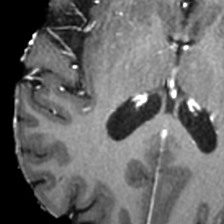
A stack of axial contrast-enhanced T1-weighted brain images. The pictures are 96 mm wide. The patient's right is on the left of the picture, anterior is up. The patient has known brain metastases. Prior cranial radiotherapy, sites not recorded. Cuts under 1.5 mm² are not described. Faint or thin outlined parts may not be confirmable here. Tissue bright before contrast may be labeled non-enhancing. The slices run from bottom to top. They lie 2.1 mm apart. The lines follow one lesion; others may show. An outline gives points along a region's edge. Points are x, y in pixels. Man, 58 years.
Slice 1: the lesion has no outline here.
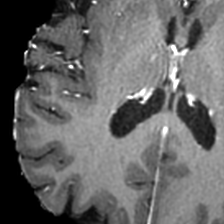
Slice 2: 6 × 2 mm, outline 19,87 21,98 17,101 15,89.
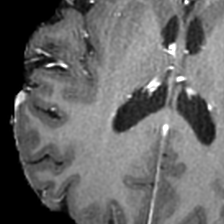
Slice 3: 9 × 5 mm, outline 20,91 25,91 28,96 24,104 15,111 16,95.
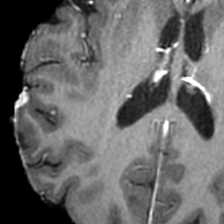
Slice 4: 10 × 5 mm, outline 22,91 29,93 29,101 15,112 16,100.
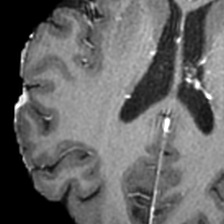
Slice 5: 15 mm long and up to 4 mm thick, outline 23,89 29,93 29,100 17,110 18,119 15,122 14,110.
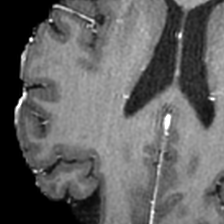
Slice 6: 14 mm long and up to 3 mm thick, outline 24,90 27,91 28,97 20,110 20,118 16,122 14,121 14,114 16,111 16,107 19,103 19,99 22,96 22,93.
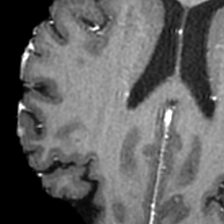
Slice 7: the lesion has no outline here.
{"lesion": "plaque-like enhancing deposit over the right parietal region", "size": "15 mm in the axial plane and 10 mm in height, 0.26 mL"}